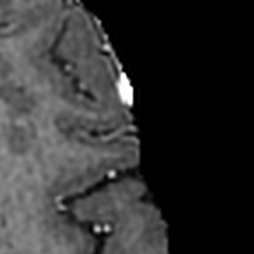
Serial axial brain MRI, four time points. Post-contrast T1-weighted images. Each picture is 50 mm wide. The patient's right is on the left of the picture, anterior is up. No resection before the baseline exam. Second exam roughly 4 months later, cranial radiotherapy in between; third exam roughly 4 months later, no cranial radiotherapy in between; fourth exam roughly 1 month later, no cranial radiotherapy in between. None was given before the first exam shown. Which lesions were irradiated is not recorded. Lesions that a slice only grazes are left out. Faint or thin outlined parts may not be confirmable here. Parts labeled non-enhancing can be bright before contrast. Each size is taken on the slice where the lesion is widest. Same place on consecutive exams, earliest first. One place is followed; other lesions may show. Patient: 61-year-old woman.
First exam: 13 mm across, 0.12 mL.
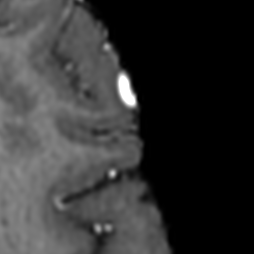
Second exam: 10 mm across, 0.12 mL.
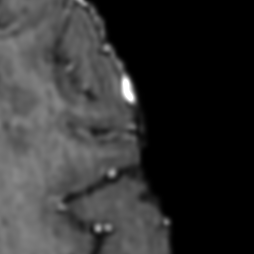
Third exam: 8 mm across, 0.08 mL.
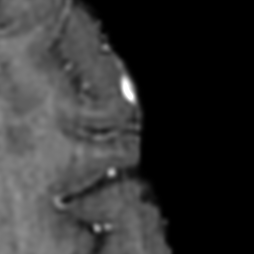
Fourth exam: 11 mm across, 0.08 mL.
A sheet-like enhancing lesion over the left frontal region is followed. On the second exam, it measures 10 mm against 13 mm before (volume 0.12 to 0.12 mL). On the third exam, it measures 8 mm against 10 mm before (volume 0.12 to 0.08 mL). On the fourth exam, it measures 11 mm against 8 mm before (volume 0.08 to 0.08 mL).